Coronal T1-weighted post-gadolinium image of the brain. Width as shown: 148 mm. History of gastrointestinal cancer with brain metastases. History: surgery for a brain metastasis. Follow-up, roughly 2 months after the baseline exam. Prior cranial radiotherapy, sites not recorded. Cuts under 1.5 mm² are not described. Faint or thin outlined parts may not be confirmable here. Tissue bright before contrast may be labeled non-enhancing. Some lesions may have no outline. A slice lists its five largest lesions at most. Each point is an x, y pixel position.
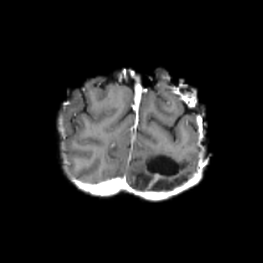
Findings: A resection cavity of 30 × 23 mm lies near the tentorium on the left. Position: (162, 172).
Impression: Surgical cavity.